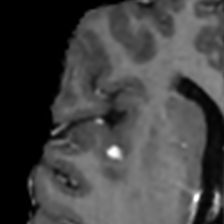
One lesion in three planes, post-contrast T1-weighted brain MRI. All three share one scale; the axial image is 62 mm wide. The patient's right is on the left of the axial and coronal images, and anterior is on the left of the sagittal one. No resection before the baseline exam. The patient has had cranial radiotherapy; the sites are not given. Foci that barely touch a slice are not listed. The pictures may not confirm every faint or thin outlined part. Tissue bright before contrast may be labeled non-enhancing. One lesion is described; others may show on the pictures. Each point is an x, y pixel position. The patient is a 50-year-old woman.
Axial: 5 × 4 mm, (113, 152).
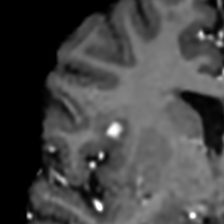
Coronal: 6 × 6 mm, (113, 131).
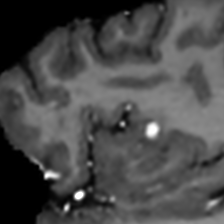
Sagittal: 6 × 5 mm, (152, 130).
The images show an enhancing lesion in the right frontal lobe. Overall size: 5 × 4 mm axially, 6 mm craniocaudally; volume 0.06 mL.